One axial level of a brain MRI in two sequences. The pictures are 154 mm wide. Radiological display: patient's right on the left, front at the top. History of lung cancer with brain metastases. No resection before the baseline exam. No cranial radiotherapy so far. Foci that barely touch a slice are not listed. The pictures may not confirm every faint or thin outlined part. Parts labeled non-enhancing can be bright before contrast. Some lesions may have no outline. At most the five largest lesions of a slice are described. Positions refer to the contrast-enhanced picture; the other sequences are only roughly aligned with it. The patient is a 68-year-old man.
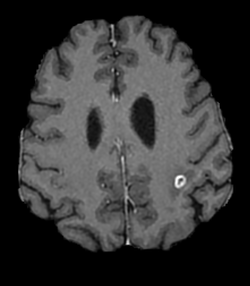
T1-weighted post-gadolinium image.
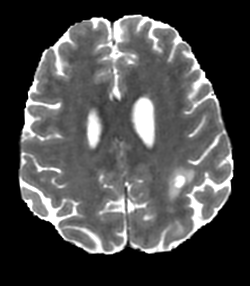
T2-weighted image.
Findings: An enhancing nodule, 10 × 8 mm, lies in the left frontoparietal region. A non-enhancing core lies within it. Surrounding edema measures 24 × 16 mm on this slice.
Impression: Enhancing metastasis in the left frontoparietal region.